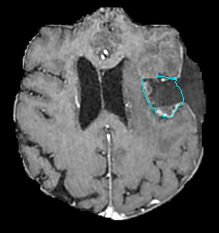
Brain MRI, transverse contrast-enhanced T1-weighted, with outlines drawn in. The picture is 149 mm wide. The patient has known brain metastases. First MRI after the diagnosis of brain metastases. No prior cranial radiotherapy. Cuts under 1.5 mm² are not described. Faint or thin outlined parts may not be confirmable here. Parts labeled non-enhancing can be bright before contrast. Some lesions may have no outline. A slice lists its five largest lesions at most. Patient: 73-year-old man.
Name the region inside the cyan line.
There is a surgical cavity in the left fronto-insular region, 32 × 24 mm on this slice.